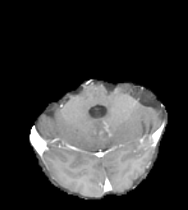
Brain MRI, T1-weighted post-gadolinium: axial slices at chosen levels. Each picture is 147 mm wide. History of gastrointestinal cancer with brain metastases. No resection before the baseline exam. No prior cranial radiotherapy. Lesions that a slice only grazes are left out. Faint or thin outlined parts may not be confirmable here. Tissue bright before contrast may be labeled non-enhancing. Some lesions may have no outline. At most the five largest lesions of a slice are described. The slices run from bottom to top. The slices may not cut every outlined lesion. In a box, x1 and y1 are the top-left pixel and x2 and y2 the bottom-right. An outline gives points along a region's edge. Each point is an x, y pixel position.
Slice 1: Faint lesion in the cerebellum near the midline, 3 mm, box x1=93 y1=131 x2=96 y2=134; faint lesion in the cerebellum near the midline, 6 × 5 mm, box x1=98 y1=129 x2=104 y2=136; enhancing lesion in the left medial cerebellum, 16 × 5 mm, outline 102,120 105,120 105,121 107,122 107,124 109,125 109,129 110,130 110,132 112,134 113,134 113,137 109,137 109,134 107,133 106,131 105,131 104,129 105,126 104,124 102,123.
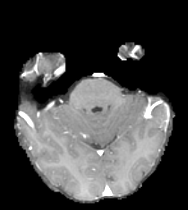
Slice 2: Metastasis near the tentorium on the right, 10 × 5 mm, box x1=78 y1=131 x2=89 y2=138.
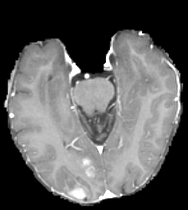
Slice 3: Metastatic lesion in the right parieto-occipital region, 22 × 13 mm, box x1=63 y1=184 x2=90 y2=201; metastatic lesion in the right parieto-occipital region, 19 × 11 mm, box x1=80 y1=157 x2=95 y2=179.
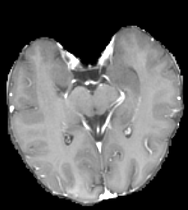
Slice 4: Metastasis in the right parieto-occipital region, 15 × 11 mm, box x1=65 y1=183 x2=83 y2=197.
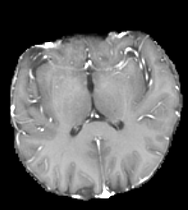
Slice 5: No metastasis is outlined at this level.
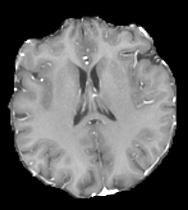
Slice 6: No metastasis is outlined at this level.
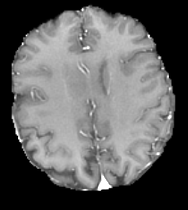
Slice 7: No metastasis is outlined at this level.
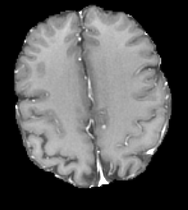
Slice 8: Enhancing nodule in the left cerebral hemisphere, 5 mm, box x1=101 y1=124 x2=106 y2=129.
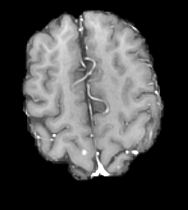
Slice 9: Enhancing lesion in the right cerebral hemisphere, 6 × 4 mm, box x1=82 y1=149 x2=87 y2=157; enhancing lesion in the left frontoparietal region, 3 mm, box x1=118 y1=165 x2=120 y2=169.
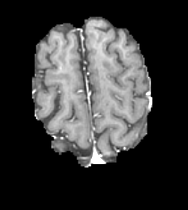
Slice 10: No metastasis is outlined at this level.
{"metastases on these slices": 9, "largest by volume": "22 × 13 mm in the right parieto-occipital region"}